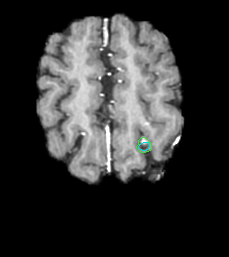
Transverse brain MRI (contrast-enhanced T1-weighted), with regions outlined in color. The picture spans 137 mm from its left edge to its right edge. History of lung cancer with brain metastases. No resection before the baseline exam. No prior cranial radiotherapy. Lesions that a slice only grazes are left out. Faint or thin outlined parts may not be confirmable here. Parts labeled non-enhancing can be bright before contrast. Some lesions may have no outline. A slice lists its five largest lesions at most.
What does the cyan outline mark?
The non-enhancing core, 6 × 4 mm.
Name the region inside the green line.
In the left frontal lobe there is a faint lesion, 9 × 8 mm.